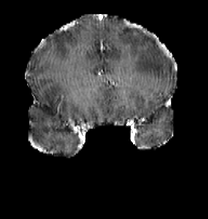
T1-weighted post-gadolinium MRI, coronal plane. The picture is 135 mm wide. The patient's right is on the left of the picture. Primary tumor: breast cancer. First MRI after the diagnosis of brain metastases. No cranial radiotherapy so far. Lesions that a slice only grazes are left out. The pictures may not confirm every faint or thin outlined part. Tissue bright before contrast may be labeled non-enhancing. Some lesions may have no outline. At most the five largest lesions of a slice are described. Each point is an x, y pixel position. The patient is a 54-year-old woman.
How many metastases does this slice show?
Three: 8 × 4 mm over the right frontal region, 12 mm long and up to 3 mm thick over the right frontal region and 49 mm long and up to 4 mm thick over the left frontal region.
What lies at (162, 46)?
Over the left frontal region there is a plaque-like enhancing deposit, 49 mm long and up to 4 mm thick.